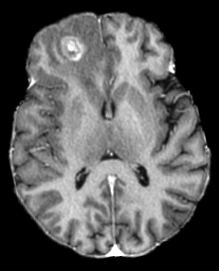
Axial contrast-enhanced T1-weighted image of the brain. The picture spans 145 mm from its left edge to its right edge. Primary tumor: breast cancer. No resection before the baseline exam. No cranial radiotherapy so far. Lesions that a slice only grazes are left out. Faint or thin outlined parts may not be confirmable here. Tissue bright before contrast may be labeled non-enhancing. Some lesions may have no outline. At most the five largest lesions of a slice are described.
{"lesion 1": "enhancing lesion in the right frontal lobe, 20 × 17 mm, small non-enhancing parts"}